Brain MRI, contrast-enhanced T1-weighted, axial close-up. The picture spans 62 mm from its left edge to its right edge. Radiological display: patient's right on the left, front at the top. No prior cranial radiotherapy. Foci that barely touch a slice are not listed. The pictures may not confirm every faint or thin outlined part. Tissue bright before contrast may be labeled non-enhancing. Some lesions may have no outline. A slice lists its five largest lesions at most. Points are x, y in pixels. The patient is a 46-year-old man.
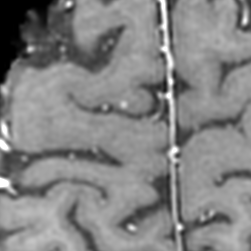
Findings: There is a metastasis in the right frontoparietal region, measuring 3 mm. In the picture: (123, 103).
Impression: Enhancing lesion in the right frontoparietal region.